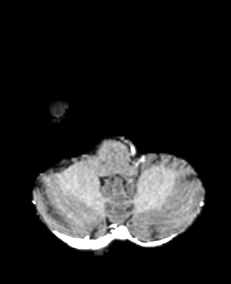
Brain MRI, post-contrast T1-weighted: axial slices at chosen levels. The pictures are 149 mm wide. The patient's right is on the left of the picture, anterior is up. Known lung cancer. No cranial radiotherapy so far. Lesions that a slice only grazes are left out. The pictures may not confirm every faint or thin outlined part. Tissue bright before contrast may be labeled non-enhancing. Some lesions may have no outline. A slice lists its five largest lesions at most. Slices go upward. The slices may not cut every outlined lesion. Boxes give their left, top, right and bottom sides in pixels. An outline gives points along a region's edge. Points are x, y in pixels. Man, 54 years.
Slice 1: No metastasis is outlined at this level.
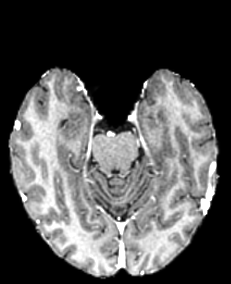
Slice 2: No lesion marked on this slice.
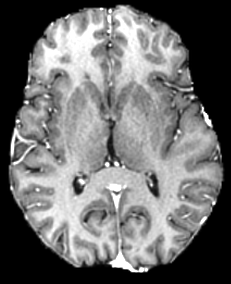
Slice 3: Enhancing nodule near the midline, 4 mm, box left=103, top=136, right=108, bottom=141.
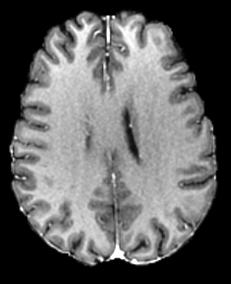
Slice 4: No metastasis recorded here.
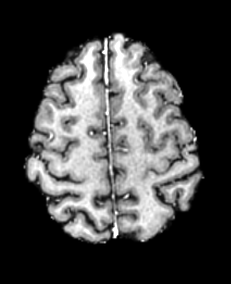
Slice 5: No lesion marked on this slice.
A single metastasis is outlined near the midline: 4 mm, 0.01 mL.